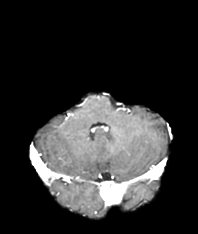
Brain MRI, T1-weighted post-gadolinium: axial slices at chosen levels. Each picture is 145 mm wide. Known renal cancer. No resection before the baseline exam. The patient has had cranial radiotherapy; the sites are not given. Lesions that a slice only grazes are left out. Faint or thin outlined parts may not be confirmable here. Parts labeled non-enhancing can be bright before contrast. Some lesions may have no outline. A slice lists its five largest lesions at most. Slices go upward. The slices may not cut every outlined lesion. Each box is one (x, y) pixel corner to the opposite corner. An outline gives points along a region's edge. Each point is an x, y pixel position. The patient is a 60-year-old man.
Slice 1: No metastasis is outlined at this level.
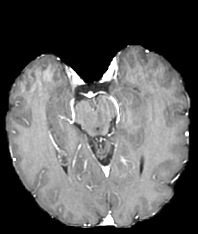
Slice 2: No metastasis is outlined at this level.
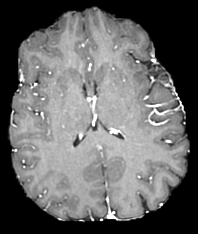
Slice 3: No lesion marked on this slice.
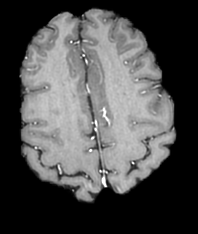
Slice 4: Surgical cavity in the left frontoparietal region, 5 × 4 mm; box (138, 145) to (144, 151).
No enhancing metastasis is recorded on this study. Surgical cavity in the left frontoparietal region, 5 × 4 mm, with no outlined tumor touching it.